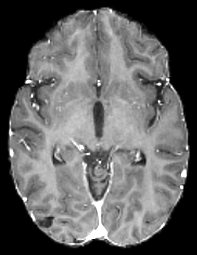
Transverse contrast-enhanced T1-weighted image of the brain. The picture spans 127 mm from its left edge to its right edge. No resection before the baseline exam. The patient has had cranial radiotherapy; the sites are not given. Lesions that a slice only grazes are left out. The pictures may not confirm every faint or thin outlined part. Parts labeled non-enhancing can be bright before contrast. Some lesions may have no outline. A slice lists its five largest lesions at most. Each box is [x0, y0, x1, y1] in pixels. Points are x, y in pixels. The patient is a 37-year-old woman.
{"cavity": "in the right occipital lobe, 13 × 8 mm; box [37, 217, 54, 228]", "lesion 1": "poorly enhancing lesion in the right frontal lobe, 3 mm; (39, 70)"}